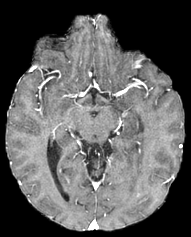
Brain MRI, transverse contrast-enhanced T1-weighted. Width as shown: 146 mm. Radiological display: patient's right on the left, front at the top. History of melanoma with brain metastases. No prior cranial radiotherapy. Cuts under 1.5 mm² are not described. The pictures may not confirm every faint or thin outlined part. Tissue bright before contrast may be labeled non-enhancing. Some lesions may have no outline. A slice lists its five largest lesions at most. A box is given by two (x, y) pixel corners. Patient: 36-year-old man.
Two metastases lie at this level. An enhancing lesion, 4 mm, lies in the left temporo-occipital region. Position: box (136, 193)-(140, 198). A poorly enhancing lesion, 2 mm, lies in the left temporal lobe. Position: box (149, 164)-(151, 166).